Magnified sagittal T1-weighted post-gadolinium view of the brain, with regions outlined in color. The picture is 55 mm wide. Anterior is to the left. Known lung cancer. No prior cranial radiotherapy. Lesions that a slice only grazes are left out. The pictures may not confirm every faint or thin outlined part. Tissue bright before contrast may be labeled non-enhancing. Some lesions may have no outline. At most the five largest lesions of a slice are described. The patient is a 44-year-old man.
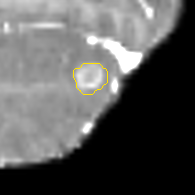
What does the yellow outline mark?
An enhancing metastasis, 10 × 9 mm, lies in the left cerebellar hemisphere.